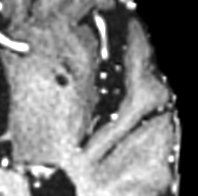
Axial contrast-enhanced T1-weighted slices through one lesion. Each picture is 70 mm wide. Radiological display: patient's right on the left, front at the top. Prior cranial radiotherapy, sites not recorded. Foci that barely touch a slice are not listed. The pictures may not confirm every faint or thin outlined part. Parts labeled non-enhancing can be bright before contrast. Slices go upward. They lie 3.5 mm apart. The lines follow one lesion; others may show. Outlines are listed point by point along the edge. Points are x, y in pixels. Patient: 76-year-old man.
Slice 1: the lesion has no outline here.
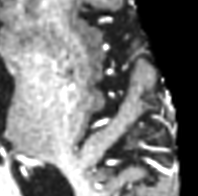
Slice 2: 20 × 7 mm in two parts, with a part labeled non-enhancing, parts at outline 68,53 77,62 76,73 80,79 77,81 60,74 65,68 65,59 and outline 69,85 74,86 75,99 69,101 72,107 67,111 65,103 61,100 61,91.
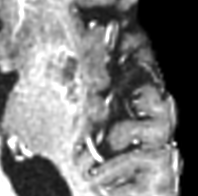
Slice 3: 25 × 11 mm, with a part labeled non-enhancing, outline 62,45 66,51 74,53 79,60 79,74 76,77 79,83 75,86 75,97 82,100 79,104 79,111 71,114 60,93 54,90 55,87 52,83 55,62 60,63 65,58 63,56 59,56.
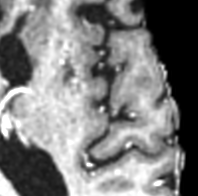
Slice 4: 23 × 10 mm, with a part labeled non-enhancing, outline 62,49 68,55 74,53 79,60 79,74 75,79 80,84 75,86 78,95 73,101 80,107 77,112 71,112 69,108 65,96 69,97 66,86 56,85 55,81 58,78 53,76 56,67 55,59.
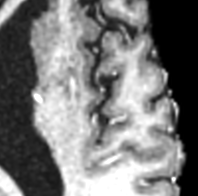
Slice 5: 14 × 9 mm in two parts, with a part labeled non-enhancing, parts at outline 69,61 76,62 79,68 79,74 75,78 74,89 65,81 63,71 58,77 54,76 55,71 60,71 63,68 63,63 and outline 62,52 67,53 68,56 67,57 62,55.
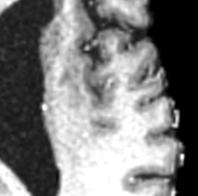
Slice 6: 5 × 4 mm, with a part labeled non-enhancing, outline 71,63 75,64 79,73 78,75 74,75 70,77 69,65.
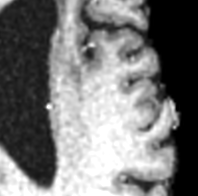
Slice 7: the lesion has no outline here.
The images show a lesion in the left deep gray matter. It measures 25 × 11 mm in the axial plane and 17 mm in total height, with a volume of 1.2 mL. The part labeled non-enhancing makes up 92% of its volume.